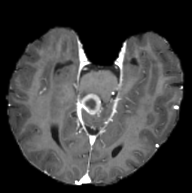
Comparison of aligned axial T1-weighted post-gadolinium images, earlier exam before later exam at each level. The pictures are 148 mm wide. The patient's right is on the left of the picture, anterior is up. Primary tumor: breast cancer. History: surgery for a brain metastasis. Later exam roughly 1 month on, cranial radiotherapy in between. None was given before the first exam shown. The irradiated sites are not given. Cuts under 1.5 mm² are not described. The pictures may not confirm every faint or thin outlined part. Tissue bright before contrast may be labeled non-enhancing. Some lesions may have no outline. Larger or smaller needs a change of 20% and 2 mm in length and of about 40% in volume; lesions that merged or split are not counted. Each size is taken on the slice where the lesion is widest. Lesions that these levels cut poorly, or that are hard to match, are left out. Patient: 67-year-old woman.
Level 1, earlier: lesion in the posterior fossa, near the midline, 20 mm.
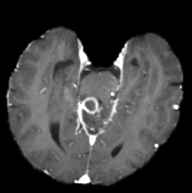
Level 1, later: the lesion in the posterior fossa, near the midline measures 16 mm against 20 mm before (volume 2.5 to 1.5 mL).
{"outlined metastases": "1 earlier, 1 later", "their volume": "2.5 to 1.5 mL"}